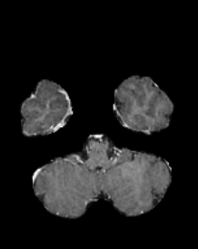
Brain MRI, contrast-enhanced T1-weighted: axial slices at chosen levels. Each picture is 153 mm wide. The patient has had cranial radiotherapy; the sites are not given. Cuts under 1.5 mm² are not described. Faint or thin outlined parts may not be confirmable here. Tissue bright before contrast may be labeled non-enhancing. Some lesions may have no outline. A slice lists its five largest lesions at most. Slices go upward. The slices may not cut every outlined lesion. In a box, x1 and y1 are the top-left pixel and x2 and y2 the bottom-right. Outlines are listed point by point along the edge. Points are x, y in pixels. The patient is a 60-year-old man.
Slice 1: No lesion marked on this slice.
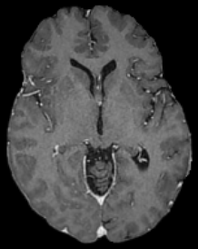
Slice 2: No lesion marked on this slice.
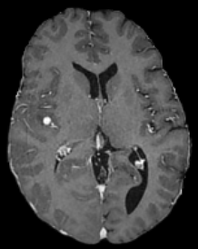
Slice 3: Metastasis in the right subinsular region, 7 × 6 mm, box x1=43 y1=117 x2=51 y2=125.
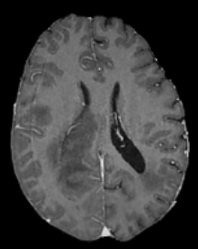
Slice 4: No lesion marked on this slice.
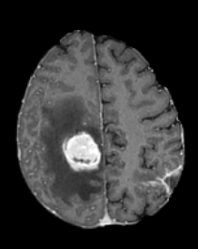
Slice 5: Enhancing lesion in the right cerebral hemisphere, 35 × 30 mm, box x1=63 y1=131 x2=102 y2=172; enhancing tissue at the cavity margin over the left parietal region, 32 mm long and up to 5 mm thick, outline 176,166 181,166 182,169 177,170 175,174 168,176 165,180 166,183 169,185 170,189 174,190 172,196 169,196 166,192 166,188 164,185 161,184 144,185 143,184 144,182 147,184 148,181 157,181 158,182 159,180 157,179 157,176 160,178 161,178 165,174 165,167 170,172; surgical cavity in the left parietal lobe, 18 × 11 mm; box x1=165 y1=169 x2=182 y2=190.
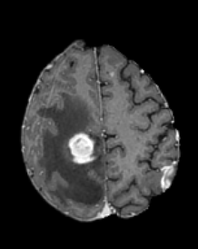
Slice 6: Enhancing lesion in the right cerebral hemisphere, 27 × 22 mm, box x1=67 y1=131 x2=96 y2=165; metastasis in the left frontal lobe, 5 mm, box x1=109 y1=72 x2=115 y2=77; enhancing tissue at the cavity margin over the left parietal region, 20 mm long and up to 5 mm thick, outline 164,166 172,166 172,169 168,170 166,176 164,177 163,184 166,189 164,191 161,190 161,178 163,177 163,173 161,172 161,167; surgical cavity in the left parietal lobe, 18 × 8 mm; box x1=163 y1=167 x2=176 y2=188.
- Number of metastases: three; total tumor volume 15 mL.
- The largest by volume lies in the right cerebral hemisphere and measures 35 × 30 mm.
- Surgical cavity in the left parietal lobe, 20 × 9 mm, with 2.4 mL of enhancing tissue at its margin.